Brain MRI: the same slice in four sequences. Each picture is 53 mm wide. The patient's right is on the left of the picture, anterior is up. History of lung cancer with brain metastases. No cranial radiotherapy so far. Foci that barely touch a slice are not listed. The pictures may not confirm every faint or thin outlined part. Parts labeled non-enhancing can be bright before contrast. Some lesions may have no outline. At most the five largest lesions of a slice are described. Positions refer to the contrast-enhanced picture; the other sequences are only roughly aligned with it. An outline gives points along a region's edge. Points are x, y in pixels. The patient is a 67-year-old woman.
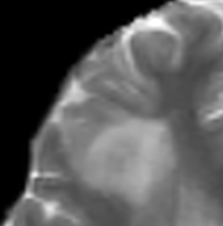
T2-weighted image.
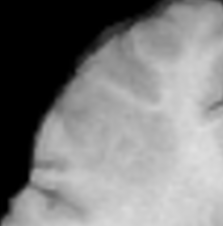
Unenhanced T1-weighted image.
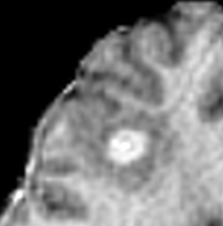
Contrast-enhanced T1-weighted image.
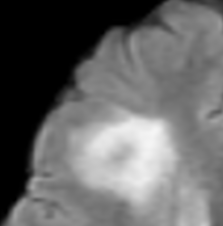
T2 FLAIR image.
In the right frontal lobe there is an enhancing lesion, 11 × 9 mm. Surrounding edema measures 27 × 22 mm on this slice. Location in the picture: outline 123,128 142,131 146,136 146,149 139,160 114,163 104,152 110,148 111,134.